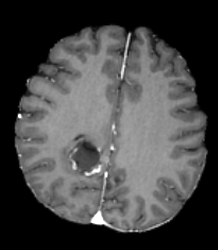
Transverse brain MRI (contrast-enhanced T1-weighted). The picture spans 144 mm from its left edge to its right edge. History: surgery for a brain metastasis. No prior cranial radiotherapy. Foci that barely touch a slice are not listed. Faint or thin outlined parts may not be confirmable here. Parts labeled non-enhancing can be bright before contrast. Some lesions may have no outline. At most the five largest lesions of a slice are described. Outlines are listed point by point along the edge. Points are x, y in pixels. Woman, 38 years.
Findings: Postoperative cavity in the right cerebral hemisphere, 23 × 19 mm. Position: outline (83, 139) (97, 147) (100, 153) (100, 163) (91, 173) (79, 174) (75, 161) (72, 159) (72, 154) (78, 149) (76, 147) (77, 143). Enhancing tissue at the cavity margin in the right cerebral hemisphere measures 24 mm long and up to 4 mm thick. Position: outline (75, 147) (78, 147) (78, 151) (72, 156) (72, 158) (75, 160) (76, 164) (78, 165) (79, 172) (81, 174) (90, 173) (93, 168) (99, 165) (100, 154) (99, 151) (97, 150) (97, 147) (100, 147) (101, 156) (103, 157) (103, 167) (101, 168) (100, 173) (94, 174) (83, 179) (78, 176) (78, 173) (76, 171) (72, 170) (71, 162) (69, 160) (69, 153).
Impression: Enhancement along the surgical cavity in the right cerebral hemisphere.